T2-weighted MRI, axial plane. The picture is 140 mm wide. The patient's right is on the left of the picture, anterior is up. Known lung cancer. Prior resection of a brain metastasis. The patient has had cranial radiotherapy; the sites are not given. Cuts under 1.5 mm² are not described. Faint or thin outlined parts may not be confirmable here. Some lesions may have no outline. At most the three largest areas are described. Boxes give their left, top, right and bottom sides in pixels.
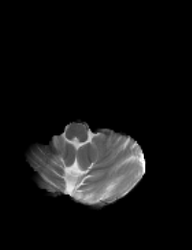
An area of bright signal 13 × 12 mm across, edema or treatment change, touches no outlined lesion on this slice. Extent of the bright signal: box left=83, top=180, right=99, bottom=196.